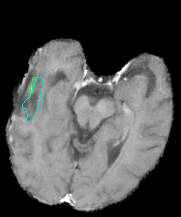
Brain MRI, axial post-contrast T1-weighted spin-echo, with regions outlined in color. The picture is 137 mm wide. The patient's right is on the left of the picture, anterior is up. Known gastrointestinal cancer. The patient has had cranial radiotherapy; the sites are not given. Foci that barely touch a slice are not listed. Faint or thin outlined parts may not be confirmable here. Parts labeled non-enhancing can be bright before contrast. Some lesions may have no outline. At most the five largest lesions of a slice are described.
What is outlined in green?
There is enhancing tissue at the cavity margin in the right temporal lobe, measuring 12 mm long and up to 3 mm thick.
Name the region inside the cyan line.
Postoperative cavity in the right temporal lobe, 34 × 12 mm.